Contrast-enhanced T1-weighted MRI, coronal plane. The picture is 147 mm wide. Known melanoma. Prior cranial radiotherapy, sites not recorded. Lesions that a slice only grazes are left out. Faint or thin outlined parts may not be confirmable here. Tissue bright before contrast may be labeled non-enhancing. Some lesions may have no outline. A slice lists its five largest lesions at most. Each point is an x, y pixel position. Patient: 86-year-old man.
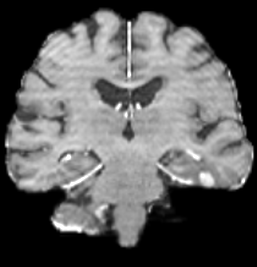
Findings: An enhancing lesion, 12 × 10 mm, lies in the left temporal lobe. Location in the picture: (206, 178).
Impression: Enhancing metastasis in the left temporal lobe.